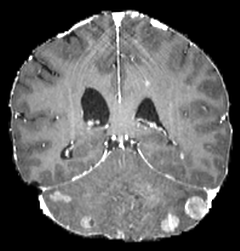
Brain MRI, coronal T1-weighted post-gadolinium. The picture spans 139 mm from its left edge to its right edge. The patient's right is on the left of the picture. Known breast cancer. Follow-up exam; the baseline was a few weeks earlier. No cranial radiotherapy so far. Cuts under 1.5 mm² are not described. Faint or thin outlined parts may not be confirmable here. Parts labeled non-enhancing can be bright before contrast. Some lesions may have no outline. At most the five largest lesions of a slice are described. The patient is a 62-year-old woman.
{"lesions on this slice": 8, "lesion 1": "enhancing metastasis in the right posterior fossa, 13 × 7 mm", "lesion 2": "metastasis in the right cerebellar hemisphere, 9 × 9 mm, non-enhancing center", "lesion 3": "metastatic lesion in the right medial cerebellum, 6 × 5 mm", "lesion 4": "enhancing mass in the left cerebellar hemisphere, 12 × 11 mm", "lesion 5": "enhancing mass in the left cerebellar hemisphere, 14 × 14 mm, non-enhancing center"}